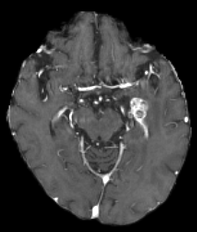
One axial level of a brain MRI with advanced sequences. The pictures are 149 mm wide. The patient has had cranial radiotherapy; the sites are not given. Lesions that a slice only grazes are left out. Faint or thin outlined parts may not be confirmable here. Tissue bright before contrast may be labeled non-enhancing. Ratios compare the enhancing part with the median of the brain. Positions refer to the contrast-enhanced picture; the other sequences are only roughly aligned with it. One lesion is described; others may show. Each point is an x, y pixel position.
T1-weighted post-gadolinium image.
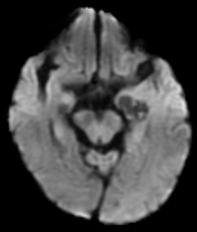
Diffusion-weighted image.
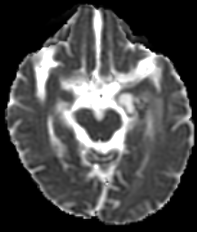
ADC map.
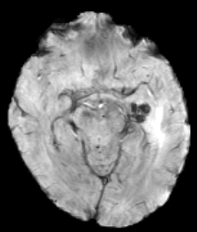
Susceptibility-weighted image.
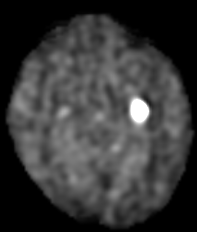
ASL perfusion image.
Findings: A metastasis, 20 × 16 mm, lies in the left cerebral hemisphere. It is partly non-enhancing. Location in the picture: (138, 107). The ADC of the enhancing part is about 1.4 times that of brain. The ASL signal of the enhancing part is about 5.5 times that of brain.